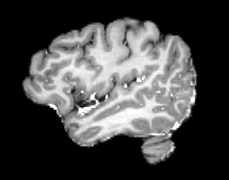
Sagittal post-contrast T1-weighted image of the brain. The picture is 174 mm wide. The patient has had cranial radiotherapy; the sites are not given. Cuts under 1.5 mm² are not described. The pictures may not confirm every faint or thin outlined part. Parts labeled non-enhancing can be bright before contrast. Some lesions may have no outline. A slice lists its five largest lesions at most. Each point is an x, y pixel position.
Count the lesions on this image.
One: 41 mm from end to end in two parts over the right cerebral hemisphere.
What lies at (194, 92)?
Over the right cerebral hemisphere there is a plaque-like enhancing deposit, 41 mm from end to end in two parts.